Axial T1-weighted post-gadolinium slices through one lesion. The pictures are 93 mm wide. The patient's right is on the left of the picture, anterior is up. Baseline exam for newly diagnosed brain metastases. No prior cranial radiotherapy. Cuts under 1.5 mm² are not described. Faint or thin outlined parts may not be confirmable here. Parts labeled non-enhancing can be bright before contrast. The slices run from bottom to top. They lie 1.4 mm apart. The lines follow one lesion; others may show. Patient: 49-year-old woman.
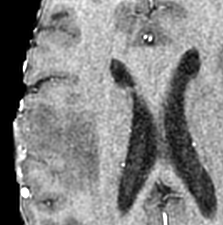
Slice 1: the lesion has no outline here.
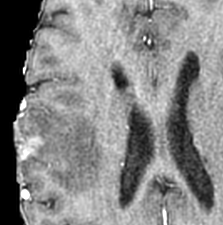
Slice 2: 2 mm.
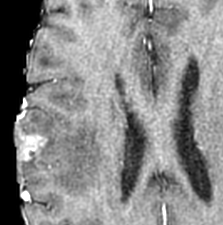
Slice 3: 8 × 3 mm.
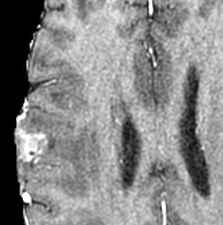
Slice 4: 12 mm long and up to 4 mm thick.
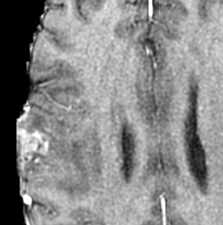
Slice 5: 7 × 6 mm in two parts.
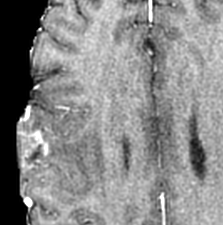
Slice 6: 8 × 5 mm.
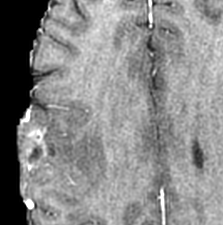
Slice 7: 7 × 4 mm.
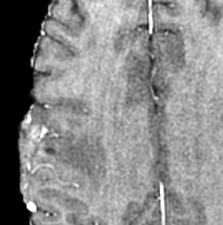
Slice 8: the lesion has no outline here.
There is enhancing tissue at the cavity margin in the right frontoparietal region. It extends over 12 mm in the axial plane and 9 mm in height; volume 0.14 mL.